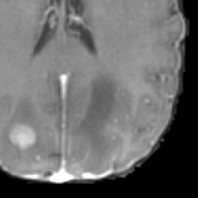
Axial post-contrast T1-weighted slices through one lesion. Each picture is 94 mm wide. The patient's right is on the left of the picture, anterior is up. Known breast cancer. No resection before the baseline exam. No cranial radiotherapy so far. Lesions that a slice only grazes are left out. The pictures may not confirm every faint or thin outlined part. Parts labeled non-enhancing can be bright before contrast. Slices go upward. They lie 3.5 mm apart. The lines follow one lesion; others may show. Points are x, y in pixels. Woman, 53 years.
Slice 1: the lesion has no outline here.
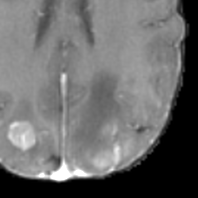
Slice 2: 24 × 11 mm, (104, 159).
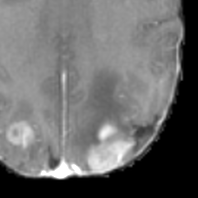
Slice 3: 26 × 21 mm, (110, 152).
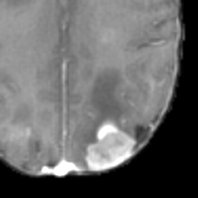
Slice 4: 28 × 22 mm, (113, 145).
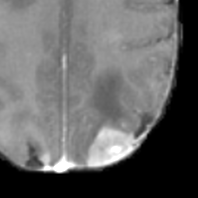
Slice 5: 28 × 18 mm, (110, 145).
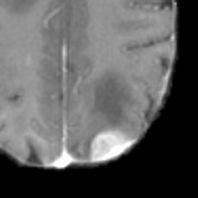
Slice 6: 23 × 14 mm, (106, 145).
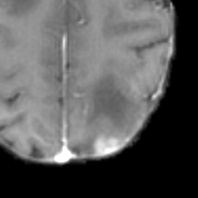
Slice 7: 14 × 10 mm, (102, 147).
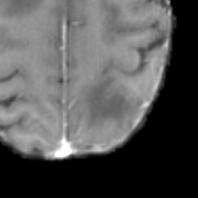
Slice 8: the lesion has no outline here.
{"lesion": "enhancing metastasis in the left parieto-occipital region", "size": "28 × 22 mm axial, 22 mm high, 5.3 mL"}